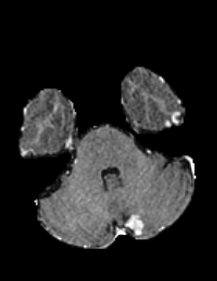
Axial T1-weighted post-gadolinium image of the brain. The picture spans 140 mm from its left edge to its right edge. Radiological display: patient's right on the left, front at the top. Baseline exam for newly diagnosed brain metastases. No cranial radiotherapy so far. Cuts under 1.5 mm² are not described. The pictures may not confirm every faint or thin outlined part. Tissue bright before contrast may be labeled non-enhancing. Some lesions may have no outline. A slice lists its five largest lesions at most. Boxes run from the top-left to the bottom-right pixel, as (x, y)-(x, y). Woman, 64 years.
- Two metastases lie at this level.
- A metastatic lesion, 15 × 13 mm, lies in the left cerebellar hemisphere. Location in the picture: box (124, 214)-(145, 235).
- A plaque-like enhancing deposit over the left temporal region measures 10 × 9 mm. Location in the picture: box (171, 111)-(184, 124).